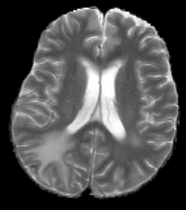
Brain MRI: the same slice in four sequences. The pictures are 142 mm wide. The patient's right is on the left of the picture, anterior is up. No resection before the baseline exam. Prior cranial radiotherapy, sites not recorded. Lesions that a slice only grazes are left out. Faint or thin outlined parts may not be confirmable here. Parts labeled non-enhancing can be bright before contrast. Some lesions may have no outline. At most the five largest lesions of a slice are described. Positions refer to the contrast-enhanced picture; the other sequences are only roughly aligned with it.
T2-weighted image.
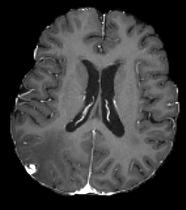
T1-weighted post-gadolinium image.
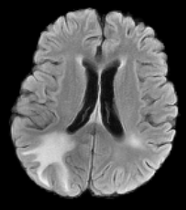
T2 FLAIR image.
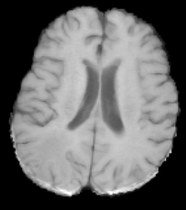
Unenhanced T1-weighted image.
Findings: There is an enhancing lesion in the right parieto-occipital region, measuring 10 × 9 mm. A small part of it does not enhance. Bright T2/FLAIR signal (edema or treatment change) of 49 × 43 mm surrounds it.
Impression: Enhancing lesion in the right parieto-occipital region.